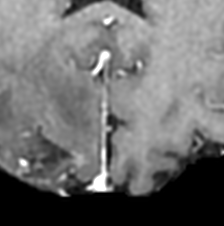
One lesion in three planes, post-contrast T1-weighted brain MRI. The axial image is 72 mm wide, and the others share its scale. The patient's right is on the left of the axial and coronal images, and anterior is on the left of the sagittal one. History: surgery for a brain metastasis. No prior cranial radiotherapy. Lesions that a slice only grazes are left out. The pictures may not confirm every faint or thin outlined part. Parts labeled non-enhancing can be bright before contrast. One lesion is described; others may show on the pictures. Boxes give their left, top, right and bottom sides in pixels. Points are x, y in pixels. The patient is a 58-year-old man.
Axial: 10 × 7 mm in two parts, faint, parts at (63, 162) and box left=71, top=149, right=86, bottom=169.
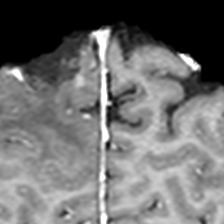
Coronal: 5 × 5 mm, box left=71, top=75, right=86, bottom=90.
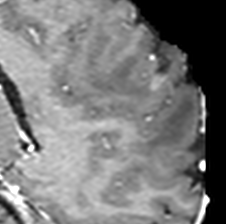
Sagittal: 7 × 5 mm, box left=149, top=75, right=168, bottom=91.
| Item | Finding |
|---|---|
| Lesion | enhancement along the surgical cavity in the right frontoparietal region |
| Size | 10 mm in the axial plane and 6 mm in height, 0.08 mL |